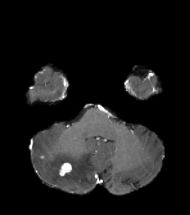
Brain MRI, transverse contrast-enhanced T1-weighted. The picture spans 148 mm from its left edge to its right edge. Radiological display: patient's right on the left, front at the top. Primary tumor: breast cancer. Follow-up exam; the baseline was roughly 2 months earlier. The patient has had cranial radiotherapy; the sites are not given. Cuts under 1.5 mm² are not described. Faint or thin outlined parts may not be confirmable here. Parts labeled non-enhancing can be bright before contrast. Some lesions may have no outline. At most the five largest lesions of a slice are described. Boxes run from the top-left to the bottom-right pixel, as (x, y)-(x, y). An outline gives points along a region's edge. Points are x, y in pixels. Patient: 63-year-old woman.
There is an enhancing nodule in the right cerebellar hemisphere, measuring 4 mm. Position: box (40, 156)-(45, 159). In the right cerebellar hemisphere there is an enhancing metastasis, 13 × 10 mm. In the picture: outline (66, 162) (72, 165) (72, 171) (61, 177) (59, 175) (60, 166). In the right cerebellar hemisphere there is a poorly enhancing lesion, 12 × 4 mm in two parts. Location in the picture: parts at box (78, 180)-(81, 183) and box (86, 175)-(91, 180). There is a lesion in the left cerebellar hemisphere, measuring 2 mm. Its enhancement is faint at this level. Location in the picture: box (141, 148)-(144, 150).